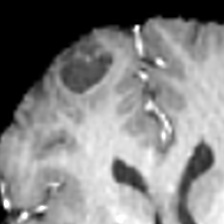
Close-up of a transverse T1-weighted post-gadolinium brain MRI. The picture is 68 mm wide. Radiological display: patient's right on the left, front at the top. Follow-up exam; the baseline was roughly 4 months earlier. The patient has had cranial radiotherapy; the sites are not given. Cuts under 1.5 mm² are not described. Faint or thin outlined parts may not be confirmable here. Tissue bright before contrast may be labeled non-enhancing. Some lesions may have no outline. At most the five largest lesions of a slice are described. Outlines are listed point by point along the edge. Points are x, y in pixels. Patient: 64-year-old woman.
In the right frontal lobe there is a largely non-enhancing lesion, 20 × 15 mm. Position: outline 90,41 109,48 117,58 117,67 95,94 74,98 59,90 59,62.